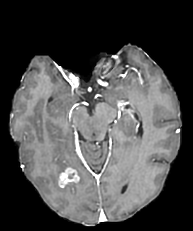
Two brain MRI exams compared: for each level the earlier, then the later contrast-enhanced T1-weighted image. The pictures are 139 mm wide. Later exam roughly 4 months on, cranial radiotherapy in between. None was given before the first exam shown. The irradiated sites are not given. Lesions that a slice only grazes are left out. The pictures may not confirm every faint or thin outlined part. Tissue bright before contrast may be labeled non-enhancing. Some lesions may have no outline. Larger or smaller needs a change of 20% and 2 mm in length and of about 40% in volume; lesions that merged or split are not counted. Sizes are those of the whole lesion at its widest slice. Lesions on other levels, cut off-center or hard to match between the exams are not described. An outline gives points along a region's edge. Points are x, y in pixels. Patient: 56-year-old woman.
Level 1, earlier: lesion in the right temporo-occipital region, 19 mm, outline (67, 167) (72, 167) (77, 170) (80, 176) (80, 182) (68, 184) (64, 189) (61, 189) (57, 184) (59, 180) (58, 177) (59, 174) (63, 172).
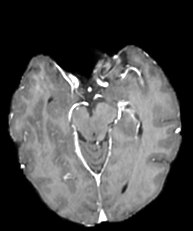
Level 1, later: the lesion in the right temporo-occipital region is smaller: 9 mm, previously 19 mm (volume 1.5 to 0.09 mL), outline (67, 173) (71, 173) (73, 175) (72, 177) (73, 178) (75, 176) (75, 179) (70, 179) (64, 181) (62, 177).
Outlined metastases on the whole exam: one earlier, one now. Their total volume went from 1.5 to 0.09 mL. Among the lesions described: one smaller.